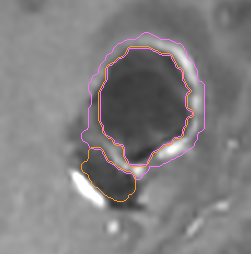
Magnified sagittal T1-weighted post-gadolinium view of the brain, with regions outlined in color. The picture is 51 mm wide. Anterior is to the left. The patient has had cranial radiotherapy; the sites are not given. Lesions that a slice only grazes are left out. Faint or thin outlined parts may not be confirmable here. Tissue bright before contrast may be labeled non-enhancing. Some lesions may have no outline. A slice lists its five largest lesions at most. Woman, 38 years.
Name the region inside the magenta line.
There is enhancing tissue at the cavity margin in the right cerebral hemisphere, measuring 30 mm long and up to 4 mm thick.
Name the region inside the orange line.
A resection cavity of 24 × 19 mm lies in the right cerebral hemisphere.